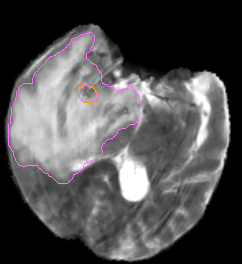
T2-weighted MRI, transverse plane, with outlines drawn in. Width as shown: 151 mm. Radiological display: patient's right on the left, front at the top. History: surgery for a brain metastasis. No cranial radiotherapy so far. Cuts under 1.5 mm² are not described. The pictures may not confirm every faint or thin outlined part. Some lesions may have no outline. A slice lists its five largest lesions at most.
Orange: surgical cavity; magenta: edema.
Findings: A resection cavity of 13 × 11 mm lies in the right cerebral hemisphere. T2/FLAIR-bright signal of 96 × 79 mm, edema or treatment change, borders it.